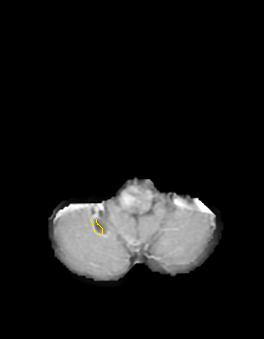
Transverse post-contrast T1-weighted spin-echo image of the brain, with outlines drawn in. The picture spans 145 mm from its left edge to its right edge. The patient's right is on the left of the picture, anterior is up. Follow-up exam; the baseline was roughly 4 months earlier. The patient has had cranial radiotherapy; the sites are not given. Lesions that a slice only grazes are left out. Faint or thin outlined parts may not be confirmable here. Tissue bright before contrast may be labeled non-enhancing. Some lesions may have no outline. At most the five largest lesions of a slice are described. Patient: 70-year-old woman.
Yellow: tumor.
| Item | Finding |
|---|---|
| Lesion 1 | enhancement along the surgical cavity in the right cerebellar hemisphere, 10 × 4 mm, faint |